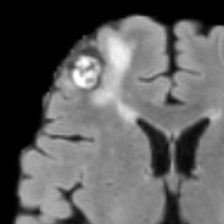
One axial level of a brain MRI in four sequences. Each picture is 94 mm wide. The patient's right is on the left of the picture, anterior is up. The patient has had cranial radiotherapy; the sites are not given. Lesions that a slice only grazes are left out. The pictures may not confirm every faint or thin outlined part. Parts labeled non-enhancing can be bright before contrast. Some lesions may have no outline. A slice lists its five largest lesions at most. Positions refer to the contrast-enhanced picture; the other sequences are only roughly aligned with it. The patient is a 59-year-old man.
FLAIR image.
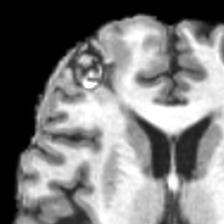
Pre-contrast T1-weighted image.
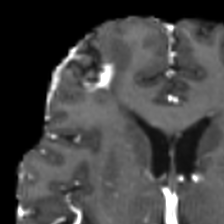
Contrast-enhanced T1-weighted image.
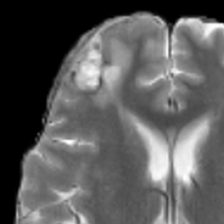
T2-weighted image.
Postoperative cavity in the right frontal lobe, 22 × 14 mm. T2/FLAIR-bright signal of 40 × 23 mm, edema or treatment change, borders it. Enhancing tissue at the cavity margin in the right frontal lobe measures 16 mm long and up to 6 mm thick. The bright signal around the cavity reaches it.